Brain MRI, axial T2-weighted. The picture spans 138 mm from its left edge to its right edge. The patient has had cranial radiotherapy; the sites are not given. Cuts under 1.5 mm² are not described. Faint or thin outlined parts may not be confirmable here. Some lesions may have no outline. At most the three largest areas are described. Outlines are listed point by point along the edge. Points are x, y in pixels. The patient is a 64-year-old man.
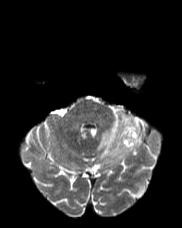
- Edema of 33 × 24 mm surrounds a 16 × 13 mm lesion in the left posterior fossa. Extent of the bright signal: outline (116, 114) (120, 117) (123, 126) (133, 124) (137, 128) (130, 127) (122, 136) (122, 140) (125, 146) (118, 145) (116, 142) (112, 146) (109, 153) (102, 154) (102, 151) (99, 150) (102, 133) (104, 133) (115, 121).
- A further patch of bright signal, 6 × 2 mm, borders the same lesion. Extent of the bright signal: outline (139, 139) (139, 145) (138, 146) (136, 146) (136, 143) (137, 142) (137, 140).